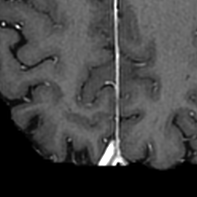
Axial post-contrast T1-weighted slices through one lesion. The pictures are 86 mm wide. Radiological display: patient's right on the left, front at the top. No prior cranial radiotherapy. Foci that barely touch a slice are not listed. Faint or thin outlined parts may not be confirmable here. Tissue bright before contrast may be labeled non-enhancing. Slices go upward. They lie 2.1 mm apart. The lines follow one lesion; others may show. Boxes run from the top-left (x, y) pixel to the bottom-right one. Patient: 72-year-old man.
Slice 1: the lesion has no outline here.
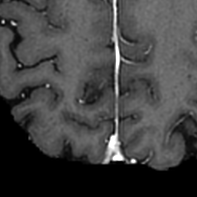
Slice 2: 14 × 2 mm, box (116, 40) to (120, 73).
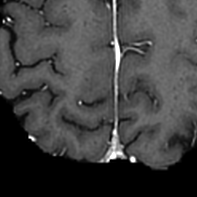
Slice 3: 12 × 3 mm, box (116, 41) to (120, 69).
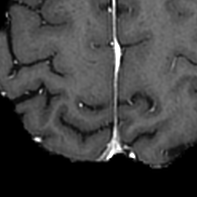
Slice 4: 11 × 3 mm, box (116, 43) to (120, 69).
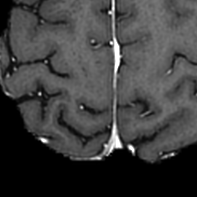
Slice 5: 11 × 3 mm, box (116, 44) to (121, 68).
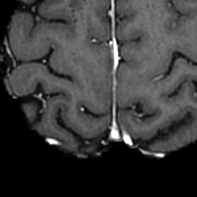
Slice 6: 10 × 2 mm, box (114, 42) to (118, 66).
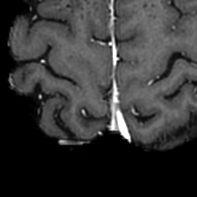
Slice 7: 8 × 2 mm, box (113, 46) to (116, 64).
There is an enhancing metastasis in the paramedian frontoparietal region. Overall size: 14 × 2 mm axially, 12 mm craniocaudally; volume 0.17 mL.